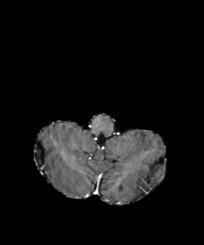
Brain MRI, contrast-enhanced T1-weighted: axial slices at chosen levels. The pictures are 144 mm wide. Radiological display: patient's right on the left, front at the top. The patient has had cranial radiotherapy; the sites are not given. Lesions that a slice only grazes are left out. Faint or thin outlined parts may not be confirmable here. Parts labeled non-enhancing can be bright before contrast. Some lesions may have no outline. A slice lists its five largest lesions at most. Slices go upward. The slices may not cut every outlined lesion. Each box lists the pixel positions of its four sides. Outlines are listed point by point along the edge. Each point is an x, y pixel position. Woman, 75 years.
Slice 1: No lesion marked on this slice.
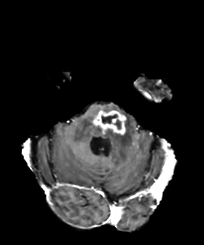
Slice 2: Metastasis in the brainstem, 26 × 20 mm, box left=91, top=110, right=127, bottom=135; metastatic lesion in the left cerebellar hemisphere, 6 × 3 mm, box left=145, top=172, right=151, bottom=179.
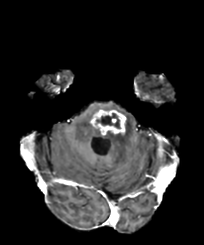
Slice 3: Enhancing metastasis in the brainstem, 28 × 21 mm, box left=89, top=110, right=127, bottom=136.
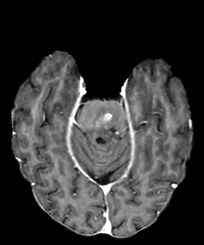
Slice 4: Enhancing metastasis in the brainstem, 20 × 15 mm in three parts, parts at box left=95, top=112, right=113, bottom=130 and box left=110, top=131, right=112, bottom=134 and box left=115, top=131, right=120, bottom=135.
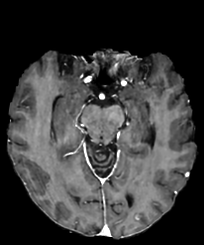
Slice 5: Faint lesion in the left occipital lobe, 5 × 5 mm, box left=135, top=214, right=141, bottom=221.
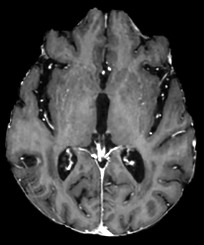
Slice 6: No metastasis is outlined at this level.
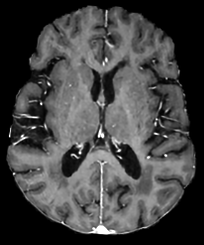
Slice 7: Metastatic lesion in the paramedian frontal region, 8 × 4 mm, box left=105, top=40, right=114, bottom=48.
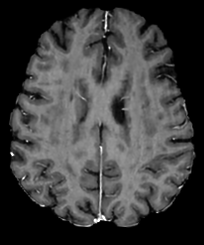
Slice 8: No metastasis recorded here.
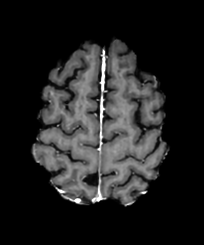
Slice 9: No lesion marked on this slice.
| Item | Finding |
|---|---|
| Metastases | 4, total 4.8 mL |
| Largest by volume | 28 × 21 mm in the brainstem |
| Compartments | 2 supratentorial, 2 infratentorial |